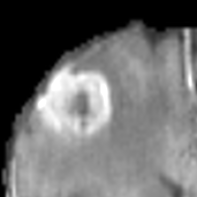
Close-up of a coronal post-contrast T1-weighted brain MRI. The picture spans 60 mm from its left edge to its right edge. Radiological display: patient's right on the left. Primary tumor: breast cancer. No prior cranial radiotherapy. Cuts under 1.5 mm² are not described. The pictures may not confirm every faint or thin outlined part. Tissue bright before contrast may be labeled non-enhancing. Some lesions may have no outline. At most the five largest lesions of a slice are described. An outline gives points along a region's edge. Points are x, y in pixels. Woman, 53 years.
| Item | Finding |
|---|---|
| Lesion 1 | metastasis in the right frontal lobe, 25 × 23 mm, non-enhancing center; outline 61,68 105,72 114,112 97,134 61,137 41,125 38,96 |